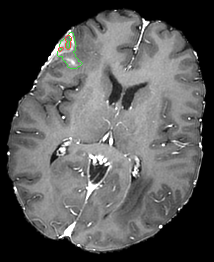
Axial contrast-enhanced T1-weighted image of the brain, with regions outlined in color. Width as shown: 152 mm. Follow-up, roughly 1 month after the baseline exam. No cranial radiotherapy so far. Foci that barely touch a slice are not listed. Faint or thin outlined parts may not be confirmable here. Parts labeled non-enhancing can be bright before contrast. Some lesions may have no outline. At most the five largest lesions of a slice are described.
Green: tumor; red: surgical cavity.
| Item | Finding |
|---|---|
| Cavity | in the right frontal lobe, 9 × 4 mm |
| Lesion 1 | enhancement along the surgical cavity in the right fronto-insular region, 25 × 16 mm |